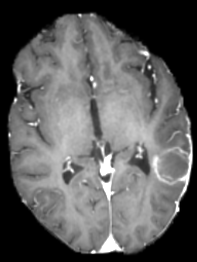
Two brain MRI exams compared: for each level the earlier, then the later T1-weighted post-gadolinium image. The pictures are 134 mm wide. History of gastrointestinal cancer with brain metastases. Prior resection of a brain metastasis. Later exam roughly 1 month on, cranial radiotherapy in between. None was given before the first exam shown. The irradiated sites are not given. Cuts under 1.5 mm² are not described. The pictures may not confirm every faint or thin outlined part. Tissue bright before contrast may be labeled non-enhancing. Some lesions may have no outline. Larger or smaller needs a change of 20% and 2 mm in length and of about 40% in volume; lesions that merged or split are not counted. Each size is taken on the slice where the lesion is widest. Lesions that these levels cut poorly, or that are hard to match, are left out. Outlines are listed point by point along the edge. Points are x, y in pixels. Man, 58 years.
Level 1, earlier: enhancement along the surgical cavity in the left temporal lobe, 29 mm, outline 175,146 180,146 188,151 189,156 188,178 187,180 178,182 177,184 167,185 163,182 157,180 156,175 151,167 151,161 153,159 153,157 156,158 158,172 166,180 172,181 177,178 183,177 188,169 188,159 186,154 182,154 177,149 173,150 171,153 166,154 162,157 154,156 167,148.
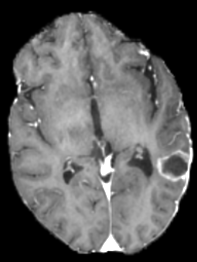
Level 1, later: the enhancement along the surgical cavity in the left temporal lobe has a volume of 3.0 mL, previously 3.9 mL, outline 178,149 188,152 191,158 189,175 185,181 171,182 158,175 157,159, except outline 179,154 188,160 188,171 184,175 172,179 163,172 164,162.
- Lesions described: one.